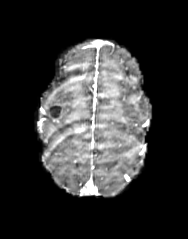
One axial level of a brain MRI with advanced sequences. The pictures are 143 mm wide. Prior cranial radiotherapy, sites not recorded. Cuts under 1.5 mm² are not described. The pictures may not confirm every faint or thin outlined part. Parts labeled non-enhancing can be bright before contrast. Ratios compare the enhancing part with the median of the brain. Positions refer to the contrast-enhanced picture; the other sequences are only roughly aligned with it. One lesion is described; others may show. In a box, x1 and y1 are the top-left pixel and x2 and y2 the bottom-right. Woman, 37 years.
Post-contrast T1-weighted image.
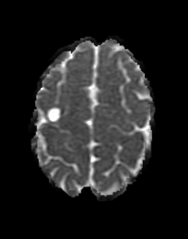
ADC map.
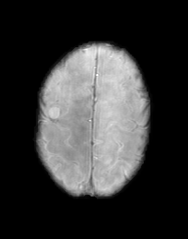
Susceptibility-weighted image.
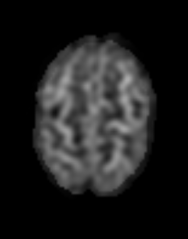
Arterial spin labeling perfusion image.
{"lesion": "largely non-enhancing lesion in the right frontal lobe, 16 × 13 mm; box x1=48 y1=103 x2=64 y2=123", "susceptibility": "no marked signal loss"}